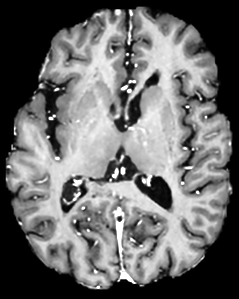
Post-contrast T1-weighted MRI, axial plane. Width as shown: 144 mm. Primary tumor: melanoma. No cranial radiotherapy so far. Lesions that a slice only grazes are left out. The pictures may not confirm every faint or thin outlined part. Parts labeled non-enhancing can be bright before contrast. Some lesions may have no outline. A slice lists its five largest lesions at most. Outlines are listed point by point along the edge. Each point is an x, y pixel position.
At the surface of the right frontal lobe there is an enhancing metastasis, 6 × 5 mm. Location in the picture: outline 115,9 121,9 122,14 120,16 114,15.